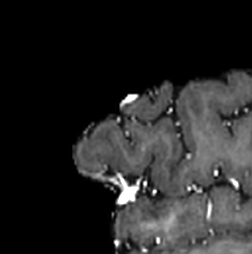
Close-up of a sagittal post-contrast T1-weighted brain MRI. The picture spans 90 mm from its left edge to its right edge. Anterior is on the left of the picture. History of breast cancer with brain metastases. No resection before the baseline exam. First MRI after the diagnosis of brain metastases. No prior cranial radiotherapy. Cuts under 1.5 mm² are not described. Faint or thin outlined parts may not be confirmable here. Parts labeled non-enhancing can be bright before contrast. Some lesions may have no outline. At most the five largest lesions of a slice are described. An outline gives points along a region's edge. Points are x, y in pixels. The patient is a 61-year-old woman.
Over the left frontal region there is a sheet-like enhancing lesion, 8 × 4 mm. Position: outline (128, 94) (139, 94) (139, 98) (134, 104) (121, 106) (122, 100) (125, 99).